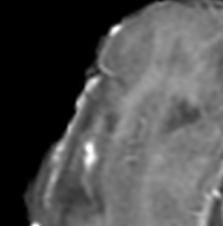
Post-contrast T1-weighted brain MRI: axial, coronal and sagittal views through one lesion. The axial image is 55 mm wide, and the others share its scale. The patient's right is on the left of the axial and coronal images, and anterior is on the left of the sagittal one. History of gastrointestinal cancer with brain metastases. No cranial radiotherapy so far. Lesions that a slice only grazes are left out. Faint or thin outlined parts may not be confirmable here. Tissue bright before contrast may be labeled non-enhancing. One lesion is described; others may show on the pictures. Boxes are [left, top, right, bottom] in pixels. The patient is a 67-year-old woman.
Axial: 9 × 4 mm, box [82, 137, 99, 173].
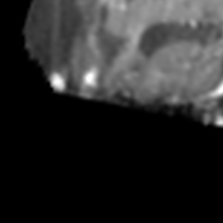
Coronal: 7 × 5 mm, box [79, 64, 99, 88].
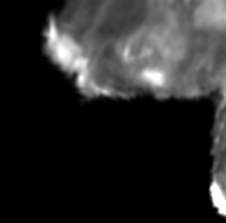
Sagittal: 10 × 7 mm, box [137, 64, 175, 88].
There is enhancing tissue at the cavity margin in the right temporal lobe. It extends over 9 mm in the axial plane and 6 mm in height; volume 0.10 mL.